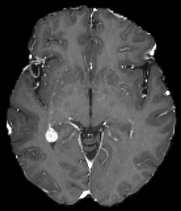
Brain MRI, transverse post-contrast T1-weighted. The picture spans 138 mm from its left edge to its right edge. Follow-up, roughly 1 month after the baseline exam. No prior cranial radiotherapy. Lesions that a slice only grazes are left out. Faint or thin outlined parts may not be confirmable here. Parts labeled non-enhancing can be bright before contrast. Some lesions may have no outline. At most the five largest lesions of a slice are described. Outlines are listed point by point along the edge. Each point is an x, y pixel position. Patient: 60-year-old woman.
In the right cerebral hemisphere there is an enhancing lesion, 12 × 11 mm. Position: outline 48,128 54,128 58,132 59,137 54,143 49,143 45,140 45,132.